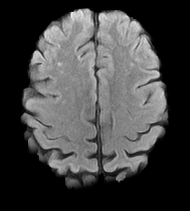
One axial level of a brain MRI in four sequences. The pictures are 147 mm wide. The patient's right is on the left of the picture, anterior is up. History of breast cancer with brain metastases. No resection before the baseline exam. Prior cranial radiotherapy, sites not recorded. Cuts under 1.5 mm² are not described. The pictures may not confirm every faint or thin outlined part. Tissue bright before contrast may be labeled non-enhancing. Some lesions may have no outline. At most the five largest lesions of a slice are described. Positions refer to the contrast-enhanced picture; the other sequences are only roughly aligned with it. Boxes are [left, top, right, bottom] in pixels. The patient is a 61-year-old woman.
FLAIR image.
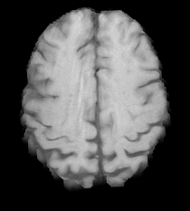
Pre-contrast T1-weighted image.
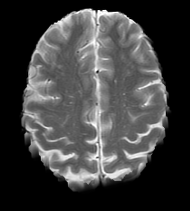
T2-weighted image.
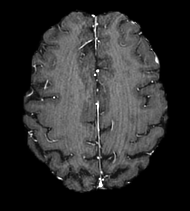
T1-weighted post-gadolinium image.
- This slice shows two metastases.
- At the surface of the left frontal lobe there is an enhancing nodule, 4 mm. Position: box [130, 21, 135, 24].
- A plaque-like enhancing deposit, 10 mm long and up to 3 mm thick, lies over the left frontal region. Position: box [153, 52, 159, 64].